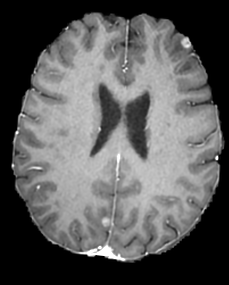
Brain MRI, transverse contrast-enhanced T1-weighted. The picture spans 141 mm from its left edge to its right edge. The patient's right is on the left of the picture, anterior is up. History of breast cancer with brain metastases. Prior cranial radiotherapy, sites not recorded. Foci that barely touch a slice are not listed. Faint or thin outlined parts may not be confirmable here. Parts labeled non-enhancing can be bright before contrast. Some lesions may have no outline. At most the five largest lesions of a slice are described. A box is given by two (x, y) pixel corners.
Findings: Two metastases lie at this level. An enhancing nodule in the paramedian parieto-occipital region measures 7 × 7 mm. Location in the picture: box (101, 217)-(111, 227). A metastasis in the left frontal lobe measures 9 × 6 mm. Location in the picture: box (181, 36)-(191, 49).
Impression: Multiple brain metastases.